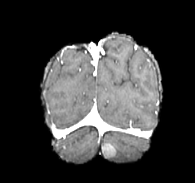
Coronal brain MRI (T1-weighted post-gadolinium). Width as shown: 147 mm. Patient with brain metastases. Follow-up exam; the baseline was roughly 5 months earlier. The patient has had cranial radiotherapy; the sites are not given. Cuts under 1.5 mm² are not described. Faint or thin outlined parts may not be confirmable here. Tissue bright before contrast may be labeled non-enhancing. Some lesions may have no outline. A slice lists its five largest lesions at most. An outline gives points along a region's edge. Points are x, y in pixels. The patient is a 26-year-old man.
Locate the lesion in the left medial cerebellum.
Outline 105,143 110,143 116,149 117,151 115,158 105,159 105,157 102,153 102,146.
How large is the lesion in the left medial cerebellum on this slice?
About 14 × 11 mm.
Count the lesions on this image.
One: 14 × 11 mm in the left medial cerebellum.